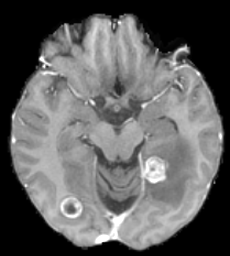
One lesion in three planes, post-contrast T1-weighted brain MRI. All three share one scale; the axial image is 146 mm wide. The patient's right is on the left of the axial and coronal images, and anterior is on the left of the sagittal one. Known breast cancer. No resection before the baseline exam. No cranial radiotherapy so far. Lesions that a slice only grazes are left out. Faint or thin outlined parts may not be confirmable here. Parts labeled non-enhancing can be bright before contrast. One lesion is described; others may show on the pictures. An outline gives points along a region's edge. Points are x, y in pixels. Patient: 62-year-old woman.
Axial: 19 × 18 mm, outline (152, 155) (169, 163) (166, 170) (166, 180) (163, 183) (151, 184) (144, 177) (144, 163).
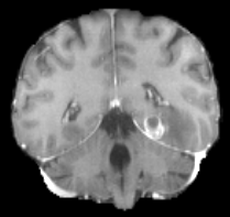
Coronal: 18 × 16 mm, outline (149, 114) (157, 114) (163, 124) (169, 125) (169, 132) (157, 141) (144, 135) (143, 120).
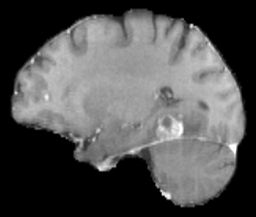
Sagittal: 20 × 18 mm, outline (164, 114) (170, 114) (178, 120) (183, 120) (184, 133) (180, 139) (166, 141) (155, 135) (158, 125) (157, 120).
There is a metastasis near the tentorium on the left. It measures 19 × 18 mm in the axial plane and 17 mm in total height, with a volume of 2.3 mL. About 14% of the lesion does not enhance.